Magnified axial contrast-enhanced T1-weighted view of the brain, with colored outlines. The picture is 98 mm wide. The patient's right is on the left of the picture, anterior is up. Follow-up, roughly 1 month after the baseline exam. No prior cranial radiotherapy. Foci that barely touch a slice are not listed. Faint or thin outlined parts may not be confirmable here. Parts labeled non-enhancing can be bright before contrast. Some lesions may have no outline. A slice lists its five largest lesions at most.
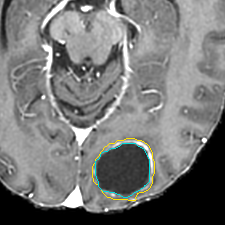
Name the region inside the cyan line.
The non-enhancing core, 26 × 23 mm.
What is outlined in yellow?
There is a largely non-enhancing lesion in the left cerebral hemisphere, measuring 29 × 26 mm.